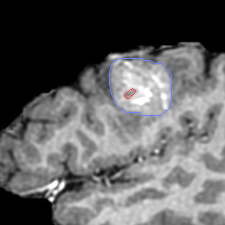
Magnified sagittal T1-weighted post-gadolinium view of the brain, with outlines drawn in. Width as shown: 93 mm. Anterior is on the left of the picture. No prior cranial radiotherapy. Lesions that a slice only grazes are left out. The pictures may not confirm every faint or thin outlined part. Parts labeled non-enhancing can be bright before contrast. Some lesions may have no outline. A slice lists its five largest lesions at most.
Blue: tumor; red: non-enhancing core.
An enhancing metastasis in the right frontoparietal region measures 30 × 25 mm. A small part of it does not enhance.